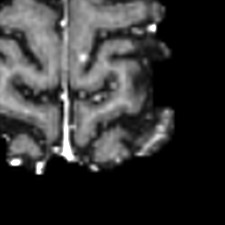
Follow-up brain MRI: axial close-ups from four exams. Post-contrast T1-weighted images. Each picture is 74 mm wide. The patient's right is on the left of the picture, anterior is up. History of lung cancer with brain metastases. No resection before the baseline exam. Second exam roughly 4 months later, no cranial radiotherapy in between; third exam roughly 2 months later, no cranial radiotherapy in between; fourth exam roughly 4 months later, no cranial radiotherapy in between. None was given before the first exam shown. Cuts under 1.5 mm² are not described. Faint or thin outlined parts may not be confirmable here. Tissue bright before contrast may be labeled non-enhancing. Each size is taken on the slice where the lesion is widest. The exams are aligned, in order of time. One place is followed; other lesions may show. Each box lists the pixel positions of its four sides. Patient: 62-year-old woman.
First exam: 4 mm, 0.01 mL, box left=78, top=53, right=88, bottom=62.
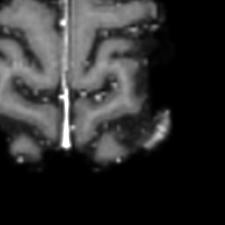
Second exam: no lesion outlined at this place.
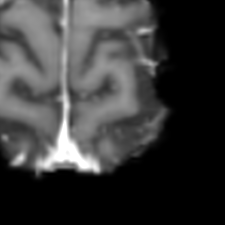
Third exam: no lesion outlined at this place.
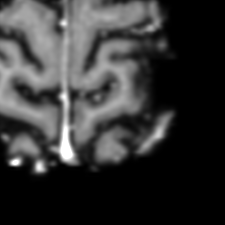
Fourth exam: no lesion outlined at this place.
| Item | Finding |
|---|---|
| Lesion | lesion in the paramedian frontoparietal region |
| Second exam | is no longer outlined (previously 4 mm) |
| Third exam | still has no outline |
| Fourth exam | still has no outline |